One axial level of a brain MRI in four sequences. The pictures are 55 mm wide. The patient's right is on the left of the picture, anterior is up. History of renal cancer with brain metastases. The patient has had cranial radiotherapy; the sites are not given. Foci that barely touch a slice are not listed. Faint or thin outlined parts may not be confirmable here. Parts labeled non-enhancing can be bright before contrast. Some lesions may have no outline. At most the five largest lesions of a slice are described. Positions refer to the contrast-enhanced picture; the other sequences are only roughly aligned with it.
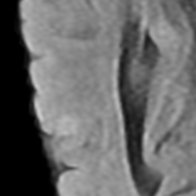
T2 FLAIR image.
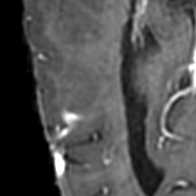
T1-weighted post-gadolinium image.
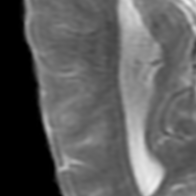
T2-weighted image.
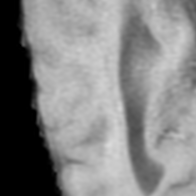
Pre-contrast T1-weighted image.
- An enhancing lesion, 10 × 7 mm, lies in the right temporo-occipital region. There is no edema around it at this level.